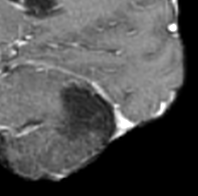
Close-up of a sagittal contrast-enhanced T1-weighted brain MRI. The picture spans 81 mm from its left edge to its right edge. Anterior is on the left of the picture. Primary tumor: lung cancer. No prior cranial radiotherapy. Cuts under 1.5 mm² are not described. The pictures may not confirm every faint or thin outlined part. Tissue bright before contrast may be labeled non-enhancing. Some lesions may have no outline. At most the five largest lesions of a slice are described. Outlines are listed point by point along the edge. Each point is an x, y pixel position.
Findings: Postoperative cavity in the left cerebellar hemisphere, 30 × 24 mm. Position: outline 61,87 92,87 102,94 115,109 114,137 99,139 96,132 89,132 86,137 66,140 68,111 63,107.
Impression: Surgical cavity.